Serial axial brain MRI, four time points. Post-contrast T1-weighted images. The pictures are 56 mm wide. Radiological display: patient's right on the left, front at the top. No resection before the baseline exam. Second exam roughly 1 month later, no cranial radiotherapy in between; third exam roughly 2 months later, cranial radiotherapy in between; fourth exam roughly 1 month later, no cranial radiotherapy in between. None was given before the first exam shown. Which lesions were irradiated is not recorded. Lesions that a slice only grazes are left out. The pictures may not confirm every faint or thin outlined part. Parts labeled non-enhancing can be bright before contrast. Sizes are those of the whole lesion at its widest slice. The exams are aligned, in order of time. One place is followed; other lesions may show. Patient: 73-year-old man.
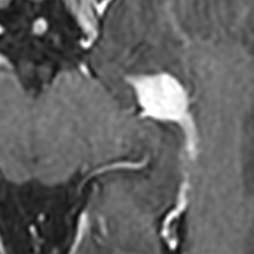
First exam: 14 × 11 mm, 0.70 mL.
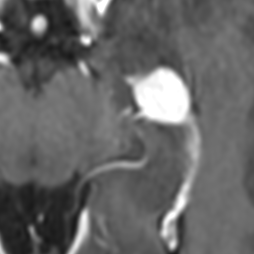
Second exam: 17 × 13 mm, 1.1 mL.
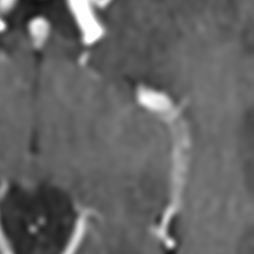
Third exam: 11 × 7 mm, 0.16 mL.
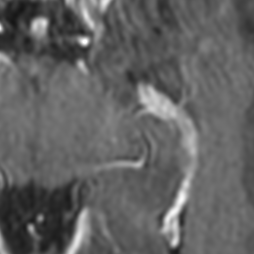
Fourth exam: 11 × 6 mm, 0.12 mL.
The images follow a lesion in the left cerebral hemisphere. On the second exam, it increased from 14 to 17 mm (volume 0.70 to 1.1 mL). On the third exam, it decreased from 17 to 11 mm (volume 1.1 to 0.16 mL). On the fourth exam, it measures 11 mm against 11 mm before (volume 0.16 to 0.12 mL).